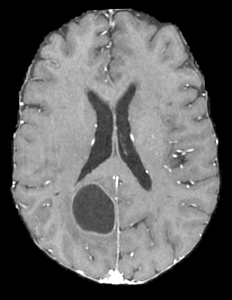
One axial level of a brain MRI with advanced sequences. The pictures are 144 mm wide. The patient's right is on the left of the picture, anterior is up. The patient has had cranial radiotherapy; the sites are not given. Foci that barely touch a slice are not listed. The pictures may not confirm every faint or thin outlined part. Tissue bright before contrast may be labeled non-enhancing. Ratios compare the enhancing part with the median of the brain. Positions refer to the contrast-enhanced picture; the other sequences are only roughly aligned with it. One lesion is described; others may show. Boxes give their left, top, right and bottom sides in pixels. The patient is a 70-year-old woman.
T1-weighted post-gadolinium image.
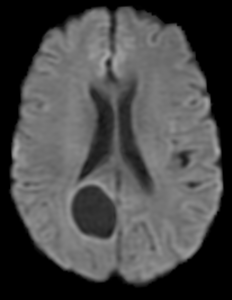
Diffusion-weighted image.
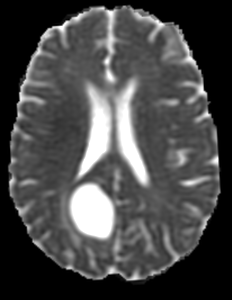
ADC map.
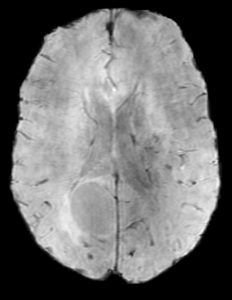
Susceptibility-weighted image.
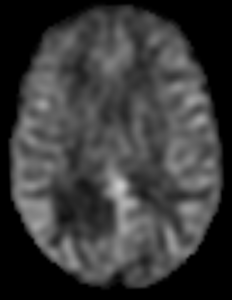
Arterial spin labeling perfusion image.
Findings: A largely non-enhancing lesion, 39 × 30 mm, lies in the right parieto-occipital region. In the picture: box left=71, top=180, right=118, bottom=238. There is no marked susceptibility signal loss in it.